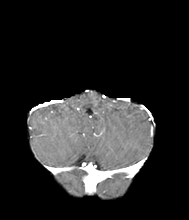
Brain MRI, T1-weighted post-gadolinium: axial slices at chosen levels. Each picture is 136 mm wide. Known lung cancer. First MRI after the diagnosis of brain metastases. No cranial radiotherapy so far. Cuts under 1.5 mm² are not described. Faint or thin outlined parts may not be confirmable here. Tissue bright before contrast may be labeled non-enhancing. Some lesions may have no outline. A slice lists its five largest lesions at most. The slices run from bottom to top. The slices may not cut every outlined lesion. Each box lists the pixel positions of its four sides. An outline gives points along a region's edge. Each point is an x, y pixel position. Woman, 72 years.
Slice 1: No metastasis recorded here.
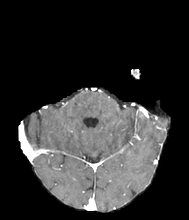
Slice 2: No metastasis is outlined at this level.
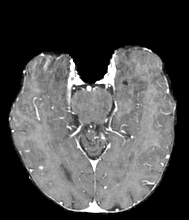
Slice 3: Enhancing nodule in the right temporo-occipital region, 4 mm, (40, 167).
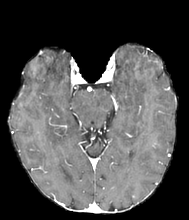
Slice 4: Enhancing metastasis in the left parieto-occipital region, 3 mm, (133, 196).
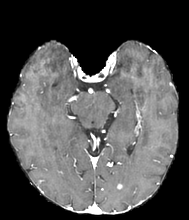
Slice 5: Enhancing lesion in the left parieto-occipital region, 6 × 5 mm, (119, 186).
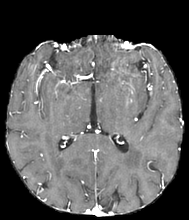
Slice 6: No lesion marked on this slice.
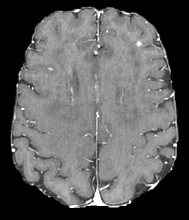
Slice 7: Enhancing nodule in the left frontal lobe, 6 × 5 mm, (138, 44).
Findings: Four metastases are outlined on this exam, with a total volume of 0.15 mL. The largest by volume, 6 × 5 mm, is in the left parieto-occipital region.
Impression: Multiple brain metastases.